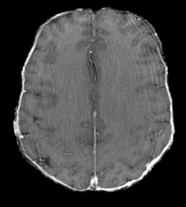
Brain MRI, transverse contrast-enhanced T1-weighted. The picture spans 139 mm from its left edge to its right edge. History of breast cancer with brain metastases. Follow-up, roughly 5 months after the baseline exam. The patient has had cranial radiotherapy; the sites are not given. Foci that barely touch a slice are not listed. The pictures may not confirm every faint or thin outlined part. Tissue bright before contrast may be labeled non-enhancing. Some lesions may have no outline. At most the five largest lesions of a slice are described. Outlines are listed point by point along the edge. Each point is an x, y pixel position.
- Two lesions are outlined on this slice.
- A plaque-like enhancing deposit over the right cerebral hemisphere measures 135 mm from end to end in four parts. In the picture: largest parts at outline 61,12 66,14 63,14 62,17 59,16 56,19 53,19 51,23 44,27 40,34 37,48 27,63 25,70 25,92 19,114 19,128 21,132 20,141 13,130 13,121 15,108 19,105 19,99 23,86 21,72 25,60 34,44 38,28 45,23 47,19 and outline 21,143 23,144 23,148 21,148 and outline 25,154 33,160 36,161 42,167 44,171 62,180 74,188 83,190 81,192 72,190 66,186 62,185 61,183 55,182 52,179 45,176 35,165 31,163.
- There is a sheet-like enhancing lesion over the left cerebral hemisphere, measuring 115 mm long and up to 5 mm thick. Position: (148, 168).